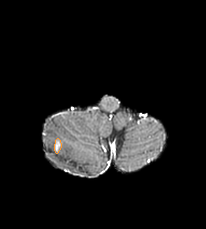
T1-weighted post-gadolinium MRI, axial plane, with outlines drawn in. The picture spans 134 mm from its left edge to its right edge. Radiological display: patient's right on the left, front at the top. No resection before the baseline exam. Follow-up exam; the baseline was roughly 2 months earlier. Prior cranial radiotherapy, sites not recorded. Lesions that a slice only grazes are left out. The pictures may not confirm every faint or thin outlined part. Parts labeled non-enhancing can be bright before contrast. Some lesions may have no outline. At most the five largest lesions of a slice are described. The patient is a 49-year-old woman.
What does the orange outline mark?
In the right cerebellar hemisphere there is a metastasis, 9 × 4 mm.